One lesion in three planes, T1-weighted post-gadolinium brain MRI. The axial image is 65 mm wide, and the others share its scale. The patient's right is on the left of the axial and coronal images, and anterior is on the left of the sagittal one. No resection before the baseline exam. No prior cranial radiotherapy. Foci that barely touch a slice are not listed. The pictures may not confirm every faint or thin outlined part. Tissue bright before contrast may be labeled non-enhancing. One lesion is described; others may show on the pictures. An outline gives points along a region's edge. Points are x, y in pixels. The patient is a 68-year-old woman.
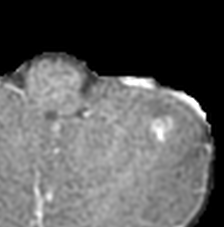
Axial: 9 × 8 mm, outline 164,115 175,118 175,131 160,144 151,134 151,118.
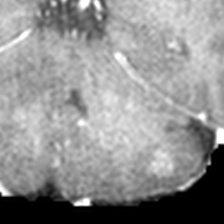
Coronal: 9 × 8 mm, outline 159,148 164,148 175,159 175,169 167,177 159,177 149,170 153,154.
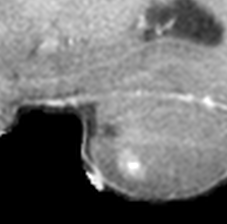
Sagittal: 11 × 7 mm, outline 124,148 132,149 144,164 144,180 130,180 117,169 117,156.
Findings: The images show a metastasis in the left cerebellar hemisphere. It measures 9 × 8 mm in the axial plane and 9 mm in total height, with a volume of 0.26 mL.